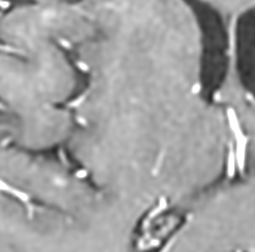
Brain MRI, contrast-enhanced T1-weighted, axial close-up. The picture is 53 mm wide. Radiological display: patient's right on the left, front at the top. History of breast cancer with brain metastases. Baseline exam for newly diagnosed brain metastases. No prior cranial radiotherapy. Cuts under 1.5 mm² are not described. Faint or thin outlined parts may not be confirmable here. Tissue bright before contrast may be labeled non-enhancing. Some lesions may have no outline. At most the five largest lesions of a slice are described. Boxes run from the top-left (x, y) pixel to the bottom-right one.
There is an enhancing lesion in the right frontal lobe, measuring 3 mm. Location in the picture: box (39, 9) to (54, 21). An enhancing lesion in the right temporoparietal region measures 4 mm. In the picture: box (52, 173) to (69, 187).